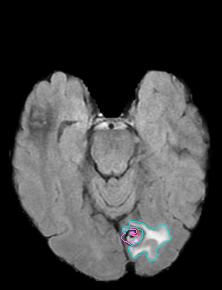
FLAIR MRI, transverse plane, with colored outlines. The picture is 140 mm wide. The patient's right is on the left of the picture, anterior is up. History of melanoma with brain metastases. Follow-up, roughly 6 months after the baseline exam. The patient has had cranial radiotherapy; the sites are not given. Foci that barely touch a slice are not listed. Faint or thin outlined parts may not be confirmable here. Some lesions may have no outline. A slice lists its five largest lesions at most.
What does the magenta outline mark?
The non-enhancing core, 11 × 9 mm.
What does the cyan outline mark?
Edema, covering 3.5 cm² of this slice.
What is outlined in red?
There is a lesion near the tentorium on the left, measuring 11 × 10 mm.